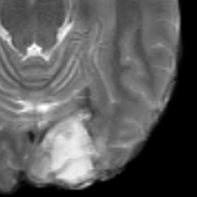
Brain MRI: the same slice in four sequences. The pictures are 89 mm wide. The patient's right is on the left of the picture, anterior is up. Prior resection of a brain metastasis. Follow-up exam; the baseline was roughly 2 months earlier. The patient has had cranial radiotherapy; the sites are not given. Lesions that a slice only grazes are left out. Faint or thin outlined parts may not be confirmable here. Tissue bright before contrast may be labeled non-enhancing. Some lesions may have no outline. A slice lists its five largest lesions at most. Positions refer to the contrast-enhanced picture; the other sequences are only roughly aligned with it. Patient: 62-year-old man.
T2-weighted image.
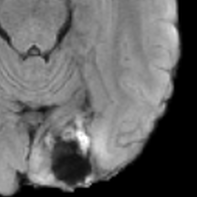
T2 FLAIR image.
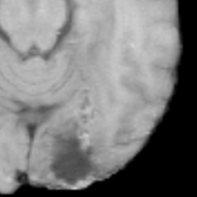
Unenhanced T1-weighted image.
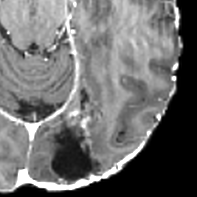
T1-weighted post-gadolinium image.
{"cavity": "near the tentorium on the left, 29 × 22 mm, edema 16 × 9 mm", "lesion 1": "enhancement along the surgical cavity near the tentorium on the left, 14 × 9 mm, touched by the same edema"}